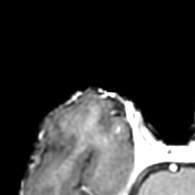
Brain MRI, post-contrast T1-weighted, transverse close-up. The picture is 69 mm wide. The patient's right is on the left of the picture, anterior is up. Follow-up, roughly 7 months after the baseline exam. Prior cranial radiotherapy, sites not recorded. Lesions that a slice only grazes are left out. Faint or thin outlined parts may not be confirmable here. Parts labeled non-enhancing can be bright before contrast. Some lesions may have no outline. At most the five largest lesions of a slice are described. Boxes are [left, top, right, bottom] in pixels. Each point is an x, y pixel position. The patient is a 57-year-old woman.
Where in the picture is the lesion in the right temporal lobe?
Box [115, 126, 121, 134].
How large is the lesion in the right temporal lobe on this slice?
About 3 mm.